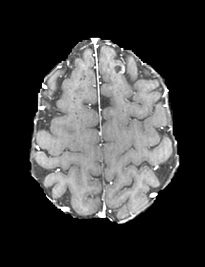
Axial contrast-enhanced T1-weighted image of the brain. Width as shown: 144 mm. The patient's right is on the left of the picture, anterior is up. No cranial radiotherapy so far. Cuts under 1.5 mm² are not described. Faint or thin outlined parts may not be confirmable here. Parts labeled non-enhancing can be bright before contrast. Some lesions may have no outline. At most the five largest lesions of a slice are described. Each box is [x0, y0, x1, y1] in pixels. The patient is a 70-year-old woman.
{"lesion 1": "ring-enhancing metastasis in the left frontal lobe, 10 × 9 mm, rim-enhancing; box [112, 63, 125, 75]"}